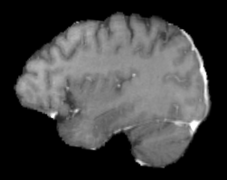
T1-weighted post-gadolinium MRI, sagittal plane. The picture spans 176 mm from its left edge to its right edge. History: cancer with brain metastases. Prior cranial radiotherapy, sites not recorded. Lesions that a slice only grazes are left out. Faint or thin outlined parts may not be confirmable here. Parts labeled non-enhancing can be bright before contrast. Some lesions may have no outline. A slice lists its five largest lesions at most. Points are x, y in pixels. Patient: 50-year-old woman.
- Over the left cerebral hemisphere there is a sheet-like enhancing lesion, 63 mm long and up to 4 mm thick. Location in the picture: (202, 70).